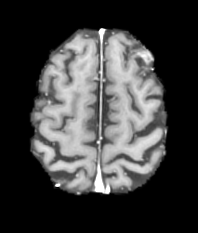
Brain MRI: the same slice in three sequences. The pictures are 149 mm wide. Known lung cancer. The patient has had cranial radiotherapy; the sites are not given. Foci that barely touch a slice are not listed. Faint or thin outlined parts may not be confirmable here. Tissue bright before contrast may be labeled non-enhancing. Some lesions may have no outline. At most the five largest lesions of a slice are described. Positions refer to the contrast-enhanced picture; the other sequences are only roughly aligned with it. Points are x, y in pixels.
Contrast-enhanced T1-weighted image.
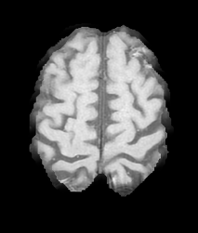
Unenhanced T1-weighted image.
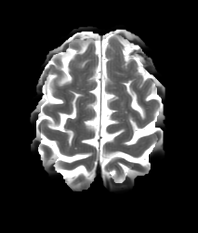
T2-weighted image.
- A thin, surface-based enhancing metastasis, 12 mm long and up to 3 mm thick, lies over the left frontal region. In the picture: (148, 54).